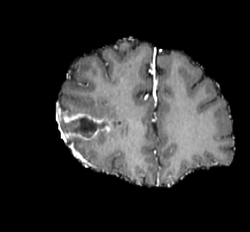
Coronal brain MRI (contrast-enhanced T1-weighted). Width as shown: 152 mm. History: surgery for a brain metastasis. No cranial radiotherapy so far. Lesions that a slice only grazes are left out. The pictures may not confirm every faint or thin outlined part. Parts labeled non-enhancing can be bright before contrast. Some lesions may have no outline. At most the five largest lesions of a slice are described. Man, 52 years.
A resection cavity of 28 × 14 mm lies in the right frontal lobe. Enhancement along the surgical cavity, 31 mm long and up to 5 mm thick, lies in the right fronto-insular region.